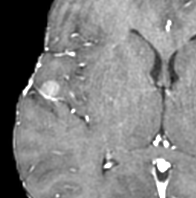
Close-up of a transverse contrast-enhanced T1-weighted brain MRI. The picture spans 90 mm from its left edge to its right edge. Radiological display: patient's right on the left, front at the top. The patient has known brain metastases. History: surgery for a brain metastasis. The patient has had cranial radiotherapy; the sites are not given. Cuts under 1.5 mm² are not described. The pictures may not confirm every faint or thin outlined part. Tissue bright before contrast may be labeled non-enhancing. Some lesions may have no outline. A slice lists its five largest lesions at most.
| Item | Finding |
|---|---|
| Lesion 1 | enhancing nodule in the right frontotemporal region, 10 × 9 mm |